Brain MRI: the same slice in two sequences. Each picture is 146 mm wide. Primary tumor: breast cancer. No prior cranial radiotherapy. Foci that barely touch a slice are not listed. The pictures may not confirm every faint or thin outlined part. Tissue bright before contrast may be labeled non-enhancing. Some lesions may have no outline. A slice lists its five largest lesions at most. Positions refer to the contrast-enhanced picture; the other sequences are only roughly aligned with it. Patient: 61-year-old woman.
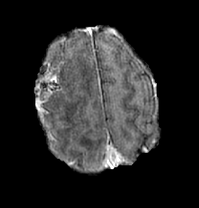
Post-contrast T1-weighted image.
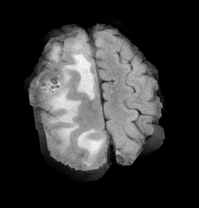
FLAIR image.
{"cavity": "in the right frontal lobe, 22 × 14 mm, edema 98 × 43 mm", "lesion 1": "enhancement along the surgical cavity in the right frontal lobe, 19 × 5 mm in three parts, within the edema around the cavity", "lesion 2": "enhancement along the surgical cavity in the right frontal lobe, 12 × 4 mm in two parts, within the edema around the cavity"}